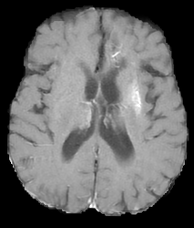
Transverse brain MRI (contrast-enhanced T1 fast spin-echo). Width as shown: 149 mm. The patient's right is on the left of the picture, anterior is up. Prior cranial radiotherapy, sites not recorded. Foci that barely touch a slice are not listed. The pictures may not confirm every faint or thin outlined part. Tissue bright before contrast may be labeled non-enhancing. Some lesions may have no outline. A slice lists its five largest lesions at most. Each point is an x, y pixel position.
A metastasis, 21 × 6 mm in two parts, lies in the left deep gray matter. It has a part labeled non-enhancing. In the picture: parts at (135, 98) and (136, 110).